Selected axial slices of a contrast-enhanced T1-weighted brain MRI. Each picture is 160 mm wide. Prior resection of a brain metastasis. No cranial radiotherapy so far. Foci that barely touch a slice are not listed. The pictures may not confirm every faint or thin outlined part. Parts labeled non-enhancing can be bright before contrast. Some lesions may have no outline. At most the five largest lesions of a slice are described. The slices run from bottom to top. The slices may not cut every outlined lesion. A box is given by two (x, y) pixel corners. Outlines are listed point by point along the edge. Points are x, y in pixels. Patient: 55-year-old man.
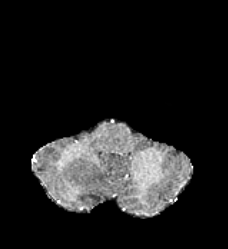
Slice 1: No metastasis recorded here.
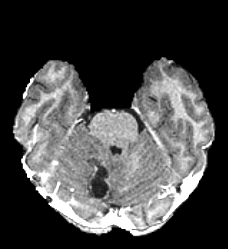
Slice 2: Surgical cavity in the right cerebellar hemisphere, 38 × 19 mm; (100, 191).
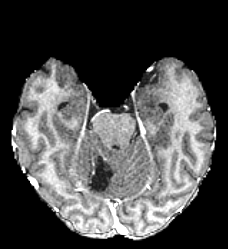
Slice 3: Surgical cavity in the right cerebellar hemisphere, 32 × 16 mm; (102, 172).
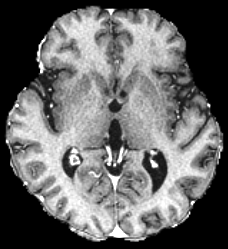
Slice 4: No metastasis is outlined at this level.
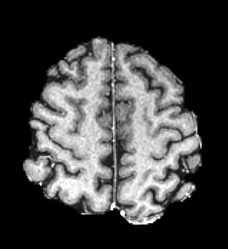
Slice 5: No metastasis is outlined at this level.
{"metastases": "none outlined", "cavity": "in the right cerebellar hemisphere, 38 × 19 mm, with no outlined tumor touching it"}